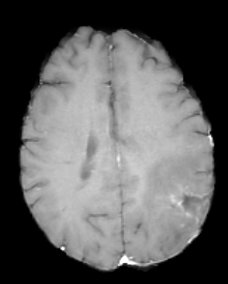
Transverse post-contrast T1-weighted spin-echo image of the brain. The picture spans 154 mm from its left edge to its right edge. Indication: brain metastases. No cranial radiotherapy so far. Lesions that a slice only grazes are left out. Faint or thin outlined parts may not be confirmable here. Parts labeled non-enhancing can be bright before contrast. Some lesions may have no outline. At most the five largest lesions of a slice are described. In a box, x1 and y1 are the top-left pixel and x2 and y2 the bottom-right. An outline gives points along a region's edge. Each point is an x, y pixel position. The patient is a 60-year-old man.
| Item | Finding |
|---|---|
| Cavity | in the left parietal lobe, 23 × 14 mm; box x1=176 y1=191 x2=207 y2=212 |
| Lesion 1 | enhancing tissue at the cavity margin in the left parietal lobe, 19 × 9 mm in three parts, faint; parts at outline 175,194 183,207 178,202 173,202 172,197 and box x1=188 y1=210 x2=195 y2=214 and box x1=192 y1=202 x2=194 y2=204 |
| Lesion 2 | enhancement along the surgical cavity in the left temporoparietal region, 8 × 3 mm, faint; box x1=198 y1=191 x2=207 y2=200 |
| Lesion 3 | enhancement along the surgical cavity in the left temporoparietal region, 4 mm, faint; box x1=198 y1=205 x2=202 y2=210 |